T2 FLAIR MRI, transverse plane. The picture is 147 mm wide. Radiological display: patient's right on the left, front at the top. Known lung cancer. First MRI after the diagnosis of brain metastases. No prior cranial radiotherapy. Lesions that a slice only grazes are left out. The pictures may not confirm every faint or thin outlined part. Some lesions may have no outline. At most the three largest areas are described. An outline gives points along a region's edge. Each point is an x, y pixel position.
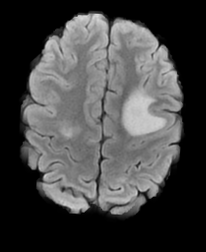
An area of bright signal 35 × 33 mm across, in keeping with edema, touches no outlined lesion on this slice. Extent of the bright signal: outline (137, 88) (143, 88) (155, 99) (151, 111) (166, 119) (165, 127) (145, 136) (129, 135) (122, 124) (124, 102). Edema of 15 × 9 mm surrounds a 12 × 4 mm lesion in the right frontal lobe. Extent of the bright signal: outline (68, 126) (80, 127) (81, 132) (73, 138) (65, 138) (61, 134) (60, 129) (63, 129) (64, 131) (67, 131).